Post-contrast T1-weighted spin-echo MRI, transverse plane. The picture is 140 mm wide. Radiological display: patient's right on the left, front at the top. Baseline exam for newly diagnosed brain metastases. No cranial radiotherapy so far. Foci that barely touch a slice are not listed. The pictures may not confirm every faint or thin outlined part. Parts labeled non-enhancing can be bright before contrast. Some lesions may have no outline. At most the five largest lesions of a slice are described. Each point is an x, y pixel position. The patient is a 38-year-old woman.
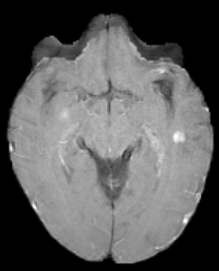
Findings: There is a faint lesion in the right occipital lobe, measuring 6 × 3 mm. In the picture: (93, 244). An enhancing nodule, 8 × 8 mm, lies in the left temporal lobe. Location in the picture: (178, 137).
Impression: Multiple brain metastases.